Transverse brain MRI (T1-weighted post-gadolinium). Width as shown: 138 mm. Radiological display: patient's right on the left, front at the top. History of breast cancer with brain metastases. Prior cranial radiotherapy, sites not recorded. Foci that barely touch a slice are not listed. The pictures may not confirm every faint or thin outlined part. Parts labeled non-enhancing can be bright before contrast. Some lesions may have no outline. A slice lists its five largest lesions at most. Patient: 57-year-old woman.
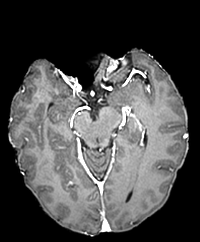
A metastasis, 6 × 4 mm, lies in the right temporo-occipital region.